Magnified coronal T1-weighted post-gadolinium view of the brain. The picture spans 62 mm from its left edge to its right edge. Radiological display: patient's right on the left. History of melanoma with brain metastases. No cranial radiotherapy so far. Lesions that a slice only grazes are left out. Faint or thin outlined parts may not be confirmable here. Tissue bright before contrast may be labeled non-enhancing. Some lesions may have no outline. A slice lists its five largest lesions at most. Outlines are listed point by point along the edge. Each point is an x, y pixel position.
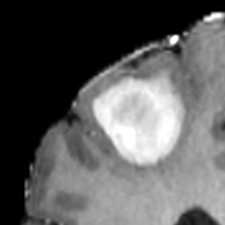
There is a lesion in the right frontoparietal region, measuring 29 × 24 mm. It has a part labeled non-enhancing. Location in the picture: outline 160,73 181,89 183,139 161,168 131,168 117,157 90,100 108,78.